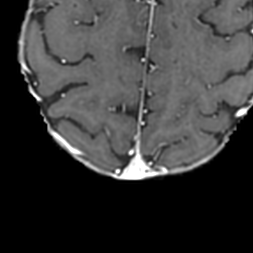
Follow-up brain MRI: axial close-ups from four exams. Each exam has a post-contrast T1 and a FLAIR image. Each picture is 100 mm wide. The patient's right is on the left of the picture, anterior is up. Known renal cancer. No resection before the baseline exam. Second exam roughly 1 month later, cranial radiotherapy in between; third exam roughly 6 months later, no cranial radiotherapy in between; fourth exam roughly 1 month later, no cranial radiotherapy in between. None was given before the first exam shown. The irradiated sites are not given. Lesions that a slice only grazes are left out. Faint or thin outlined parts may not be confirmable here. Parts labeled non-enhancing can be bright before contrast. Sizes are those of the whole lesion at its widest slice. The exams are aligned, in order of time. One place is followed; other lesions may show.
First exam: no lesion outlined at this place.
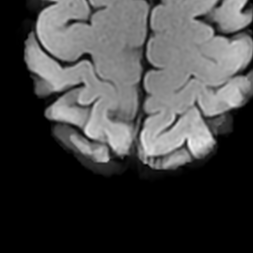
First exam, FLAIR image.
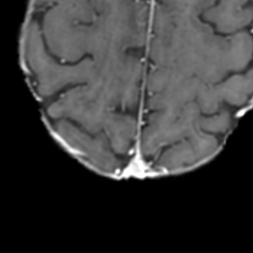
Second exam: no lesion outlined at this place.
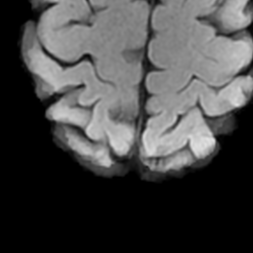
Second exam, FLAIR image.
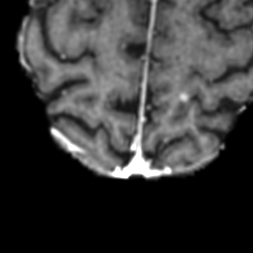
Third exam: 5 × 5 mm, 0.05 mL.
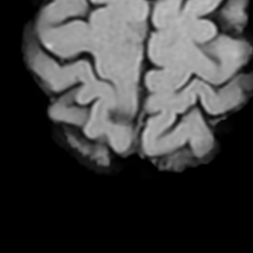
Third exam, FLAIR: no edema outlined at this level.
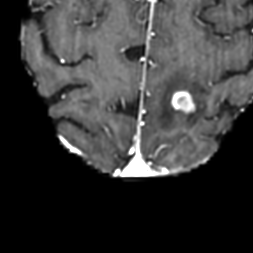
Fourth exam: 12 × 10 mm, 0.54 mL.
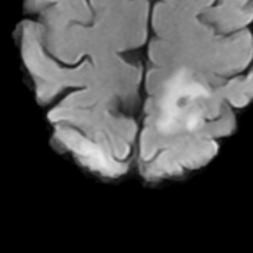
Fourth exam, FLAIR: edema 27 × 20 mm at this level, 6.2 mL in all.
- Target: a lesion in the left frontoparietal region.
- On the second exam, it has no outline yet.
- On the third exam, it was not there before and measures 5 mm.
- On the fourth exam, it increased from 5 to 12 mm.